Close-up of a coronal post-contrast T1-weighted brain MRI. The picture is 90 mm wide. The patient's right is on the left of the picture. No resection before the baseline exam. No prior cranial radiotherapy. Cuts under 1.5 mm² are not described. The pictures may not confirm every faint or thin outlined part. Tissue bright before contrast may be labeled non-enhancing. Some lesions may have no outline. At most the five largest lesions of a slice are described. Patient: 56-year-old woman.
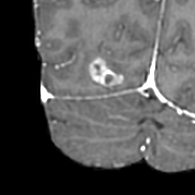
- An enhancing lesion in the right temporo-occipital region measures 18 × 13 mm. It is partly non-enhancing.